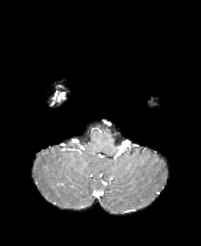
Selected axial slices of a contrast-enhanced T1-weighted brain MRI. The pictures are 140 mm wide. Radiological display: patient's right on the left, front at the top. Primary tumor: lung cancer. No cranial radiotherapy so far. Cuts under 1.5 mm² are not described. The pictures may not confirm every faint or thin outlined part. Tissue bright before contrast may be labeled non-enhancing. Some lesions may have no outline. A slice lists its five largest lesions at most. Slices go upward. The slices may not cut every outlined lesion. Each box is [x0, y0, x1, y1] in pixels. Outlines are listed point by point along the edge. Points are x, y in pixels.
Slice 1: Metastasis in the right cerebellar hemisphere, 5 mm.
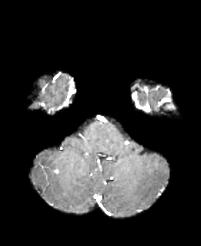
Slice 2: Metastasis in the right cerebellar hemisphere, 5 mm.
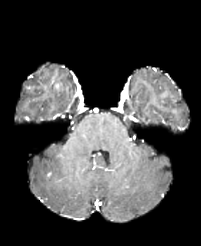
Slice 3: Enhancing metastasis in the right cerebellar hemisphere, 2 mm; enhancing lesion in the right cerebellar hemisphere, 4 mm; poorly enhancing lesion in the left cerebellar hemisphere, 4 mm, box [125, 185, 130, 188]; poorly enhancing lesion in the left cerebellar hemisphere, 2 mm, box [133, 190, 135, 193].
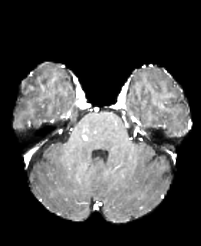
Slice 4: Metastasis in the right cerebellar hemisphere, 3 mm; faint lesion in the right posterior fossa, 5 × 4 mm, outline 82,135 87,136 87,141 83,140; enhancing metastasis in the brainstem, 3 mm; poorly enhancing lesion in the left cerebellar hemisphere, 3 mm, box [125, 185, 128, 188]; enhancing lesion in the left cerebellar hemisphere, 4 mm (six outlined lesions in all).
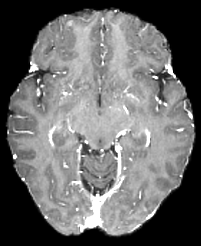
Slice 5: Faint lesion in the right frontal lobe, 3 mm, box [56, 34, 59, 37]; enhancing nodule in the right frontal lobe, 5 × 4 mm; lesion in the left temporal lobe, 2 mm, box [185, 134, 188, 137].
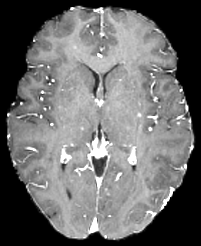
Slice 6: Poorly enhancing lesion in the right frontal lobe, 3 mm, box [73, 46, 76, 49]; metastasis in the right deep gray matter, 3 mm; enhancing metastasis in the paramedian parieto-occipital region, 3 mm; enhancing nodule in the paramedian parieto-occipital region, 2 mm; metastasis in the left deep gray matter, 4 mm (six outlined lesions in all).
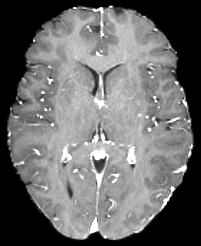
Slice 7: Enhancing nodule in the right occipital lobe, 4 mm; lesion in the right frontal lobe, 2 mm, box [74, 46, 76, 49]; lesion in the paramedian parieto-occipital region, 2 mm, box [105, 188, 107, 190]; enhancing metastasis in the left deep gray matter, 4 mm; lesion in the left temporoparietal region, 2 mm, box [177, 122, 180, 124].
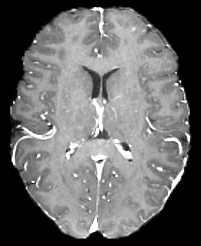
Slice 8: Poorly enhancing lesion in the paramedian frontal region, 3 mm, box [97, 16, 100, 20]; enhancing metastasis in the left frontal lobe, 5 mm; enhancing nodule in the left frontal lobe, 2 mm.
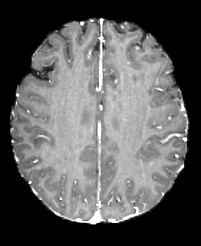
Slice 9: Lesion in the left frontal lobe, 3 mm, box [127, 60, 130, 64]; enhancing lesion in the left frontal lobe, 4 mm.
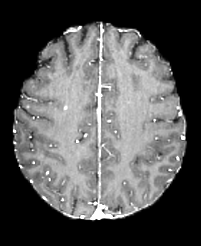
Slice 10: Enhancing lesion in the right frontoparietal region, 4 mm; lesion in the right frontal lobe, 2 mm, box [49, 102, 52, 104]; enhancing lesion in the right frontal lobe, 5 mm; enhancing nodule in the paramedian parieto-occipital region, 3 mm.
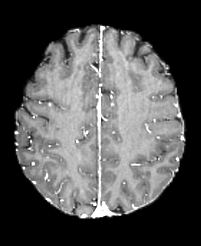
Slice 11: Enhancing nodule in the right frontoparietal region, 4 mm; metastasis in the right frontal lobe, 4 mm; lesion in the paramedian frontal region, 3 mm, box [93, 53, 96, 56].
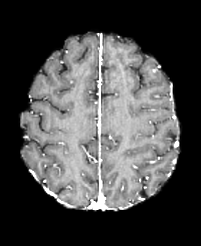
Slice 12: Enhancing lesion in the right frontal lobe, 3 mm; enhancing nodule in the left frontal lobe, 3 mm.
Outlined metastases on these slices: 32. The largest by volume lies in the right posterior fossa and measures 5 × 4 mm.